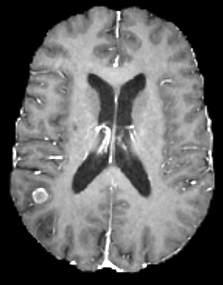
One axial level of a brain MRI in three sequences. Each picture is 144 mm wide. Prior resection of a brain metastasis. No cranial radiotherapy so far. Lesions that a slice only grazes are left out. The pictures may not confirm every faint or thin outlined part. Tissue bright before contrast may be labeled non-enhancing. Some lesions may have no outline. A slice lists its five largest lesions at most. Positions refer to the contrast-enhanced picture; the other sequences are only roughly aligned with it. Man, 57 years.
Contrast-enhanced T1-weighted image.
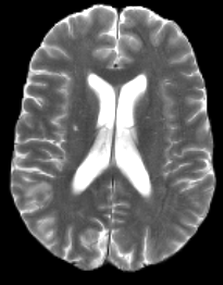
T2-weighted image.
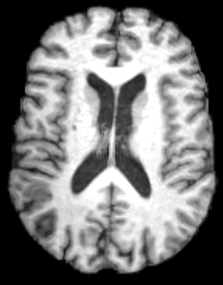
Pre-contrast T1-weighted image.
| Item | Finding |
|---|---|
| Lesion 1 | enhancing lesion in the right temporoparietal region, 12 × 11 mm, non-enhancing center, edema 20 × 15 mm |